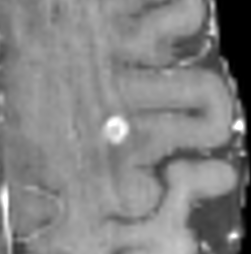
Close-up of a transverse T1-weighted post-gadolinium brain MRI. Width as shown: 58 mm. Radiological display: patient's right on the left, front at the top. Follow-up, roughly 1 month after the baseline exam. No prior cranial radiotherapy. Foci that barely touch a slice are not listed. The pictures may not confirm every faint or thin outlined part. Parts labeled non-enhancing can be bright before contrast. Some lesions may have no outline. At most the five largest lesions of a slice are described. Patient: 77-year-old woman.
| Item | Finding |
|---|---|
| Lesion 1 | enhancing nodule in the left frontal lobe, 7 × 7 mm |